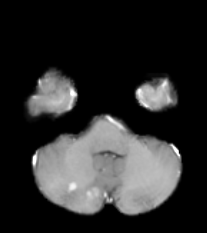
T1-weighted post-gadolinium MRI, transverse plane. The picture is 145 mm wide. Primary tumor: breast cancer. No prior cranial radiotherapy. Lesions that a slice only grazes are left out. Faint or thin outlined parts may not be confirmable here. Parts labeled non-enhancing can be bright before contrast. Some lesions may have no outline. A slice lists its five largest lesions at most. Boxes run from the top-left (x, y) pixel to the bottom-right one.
- There is a metastasis in the right cerebellar hemisphere, measuring 10 × 7 mm. Position: box (67, 182) to (77, 193).
- There is a faint lesion in the right cerebellar hemisphere, measuring 10 × 7 mm. Location in the picture: box (86, 187) to (99, 197).